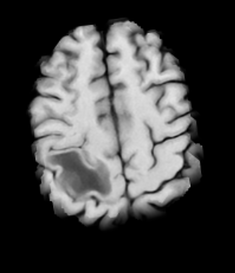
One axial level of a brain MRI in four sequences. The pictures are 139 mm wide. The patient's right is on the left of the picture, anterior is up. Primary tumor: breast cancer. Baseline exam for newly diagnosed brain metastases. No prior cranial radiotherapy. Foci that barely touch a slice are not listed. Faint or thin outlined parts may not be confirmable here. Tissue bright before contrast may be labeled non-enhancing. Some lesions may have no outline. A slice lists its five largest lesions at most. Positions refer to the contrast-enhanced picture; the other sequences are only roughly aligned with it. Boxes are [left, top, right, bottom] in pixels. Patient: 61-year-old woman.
Unenhanced T1-weighted image.
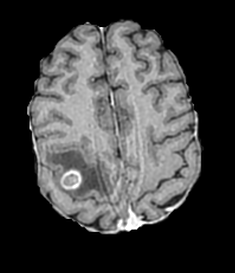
Post-contrast T1-weighted image.
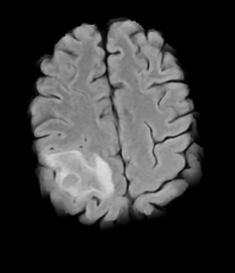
FLAIR image.
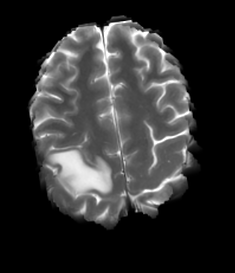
T2-weighted image.
- A metastasis in the right frontoparietal region measures 16 × 14 mm. It has a non-enhancing center. Bright T2/FLAIR signal (edema) of 48 × 29 mm surrounds it. Position: box [59, 168, 83, 192].